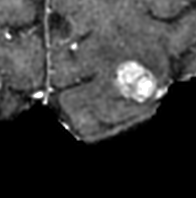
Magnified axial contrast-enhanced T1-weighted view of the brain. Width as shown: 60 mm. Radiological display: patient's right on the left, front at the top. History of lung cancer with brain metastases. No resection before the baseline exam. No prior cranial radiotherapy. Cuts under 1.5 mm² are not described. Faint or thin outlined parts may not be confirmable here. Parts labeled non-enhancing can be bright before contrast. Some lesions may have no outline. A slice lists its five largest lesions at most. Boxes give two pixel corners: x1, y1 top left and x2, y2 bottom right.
Findings: A metastasis, 14 × 13 mm, lies in the left parietal lobe. Position: box x1=113 y1=61 x2=159 y2=104.
Impression: Enhancing metastasis in the left parietal lobe.